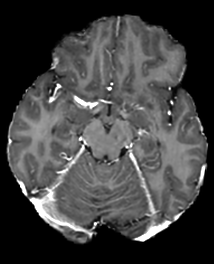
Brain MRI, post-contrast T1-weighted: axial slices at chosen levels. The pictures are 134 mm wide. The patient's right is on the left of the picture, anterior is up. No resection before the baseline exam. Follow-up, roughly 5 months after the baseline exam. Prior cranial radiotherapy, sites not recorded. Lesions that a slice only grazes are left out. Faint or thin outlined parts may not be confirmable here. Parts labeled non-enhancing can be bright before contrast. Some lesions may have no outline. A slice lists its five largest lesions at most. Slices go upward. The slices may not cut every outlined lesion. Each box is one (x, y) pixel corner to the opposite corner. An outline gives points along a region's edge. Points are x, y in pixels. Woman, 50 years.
Slice 1: No metastasis is outlined at this level.
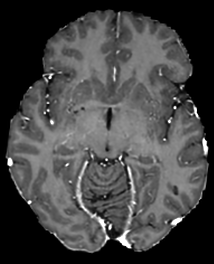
Slice 2: Surgical cavity in the left temporal lobe, 7 × 4 mm; (175, 190).
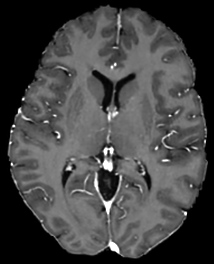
Slice 3: No metastasis recorded here.
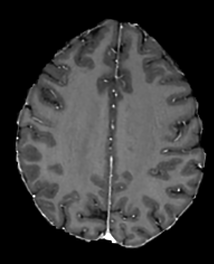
Slice 4: No metastasis is outlined at this level.
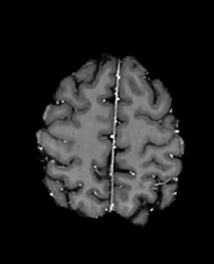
Slice 5: No metastasis is outlined at this level.
- No metastasis is outlined on this exam.
- Surgical cavity in the left temporal lobe, 7 × 4 mm, with no outlined tumor touching it.